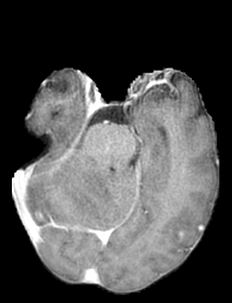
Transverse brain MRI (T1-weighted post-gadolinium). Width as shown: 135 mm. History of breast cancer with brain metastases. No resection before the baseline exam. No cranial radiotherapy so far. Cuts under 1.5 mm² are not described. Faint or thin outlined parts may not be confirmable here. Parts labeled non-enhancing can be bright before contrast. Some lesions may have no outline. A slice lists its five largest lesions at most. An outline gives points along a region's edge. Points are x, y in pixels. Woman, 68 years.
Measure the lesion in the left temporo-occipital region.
About 5 × 4 mm.
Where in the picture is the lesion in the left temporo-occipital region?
Outline (180, 230) (185, 233) (183, 240) (179, 238).
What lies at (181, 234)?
There is an enhancing lesion in the left temporo-occipital region, measuring 5 × 4 mm.